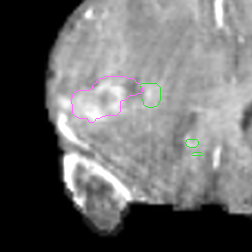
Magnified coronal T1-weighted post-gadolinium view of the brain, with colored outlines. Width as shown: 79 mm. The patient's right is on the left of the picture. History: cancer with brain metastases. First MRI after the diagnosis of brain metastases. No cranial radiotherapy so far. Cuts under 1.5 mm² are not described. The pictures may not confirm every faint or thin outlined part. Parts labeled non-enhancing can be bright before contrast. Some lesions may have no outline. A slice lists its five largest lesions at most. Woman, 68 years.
Green: tumor; magenta: surgical cavity.
A resection cavity of 23 × 12 mm lies in the right frontal lobe. In the right cerebral hemisphere there is enhancing tissue at the cavity margin, 8 × 7 mm. It is faint on this slice. There is a metastasis near the midline, measuring 7 × 4 mm in two parts.